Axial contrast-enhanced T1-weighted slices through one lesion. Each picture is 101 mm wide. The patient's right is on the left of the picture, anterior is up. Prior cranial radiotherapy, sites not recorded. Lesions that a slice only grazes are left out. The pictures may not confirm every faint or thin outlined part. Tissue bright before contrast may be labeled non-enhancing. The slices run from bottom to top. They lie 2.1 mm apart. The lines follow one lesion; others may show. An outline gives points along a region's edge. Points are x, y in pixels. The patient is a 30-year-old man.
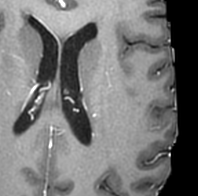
Slice 1: the lesion has no outline here.
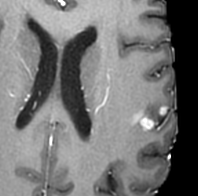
Slice 2: 12 × 7 mm, outline 136,113 143,113 151,118 154,121 154,127 151,130 146,130 139,122 133,123 132,119.
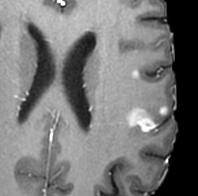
Slice 3: 16 × 12 mm, outline 132,109 145,109 154,120 155,129 142,132 137,125 130,127 127,117.
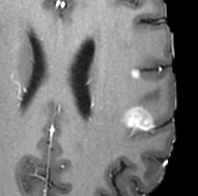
Slice 4: 17 × 13 mm, outline 135,105 148,110 153,117 154,128 145,132 125,126 122,115.
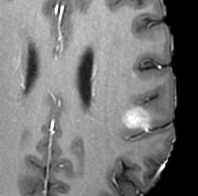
Slice 5: 15 × 12 mm, outline 137,106 149,113 150,127 147,131 142,128 127,128 122,121 125,112.
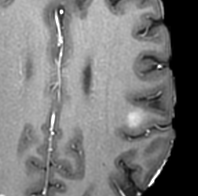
Slice 6: 11 × 8 mm, outline 137,109 141,109 145,118 137,127 131,128 127,123 128,113.
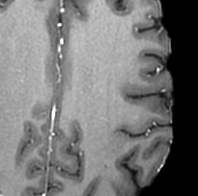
Slice 7: the lesion has no outline here.
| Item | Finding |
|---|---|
| Lesion | metastasis in the left frontoparietal region |
| Size | 17 × 13 mm axial, 12 mm high, 1.2 mL |